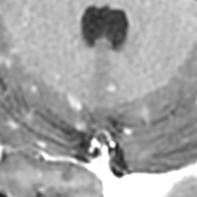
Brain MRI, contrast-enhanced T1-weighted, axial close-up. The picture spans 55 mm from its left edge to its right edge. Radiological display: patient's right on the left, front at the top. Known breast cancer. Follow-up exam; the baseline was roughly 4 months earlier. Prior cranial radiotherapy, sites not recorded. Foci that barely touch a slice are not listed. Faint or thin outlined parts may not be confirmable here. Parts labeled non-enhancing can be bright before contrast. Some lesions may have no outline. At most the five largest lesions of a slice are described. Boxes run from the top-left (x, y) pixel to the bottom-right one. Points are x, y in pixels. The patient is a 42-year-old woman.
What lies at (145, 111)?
In the left medial cerebellum there is a metastasis, 2 mm.
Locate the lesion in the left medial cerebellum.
Box (142, 108) to (148, 115).
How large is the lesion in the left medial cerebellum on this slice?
About 2 mm.